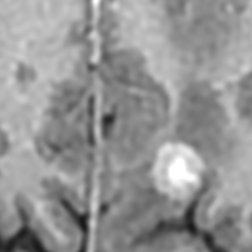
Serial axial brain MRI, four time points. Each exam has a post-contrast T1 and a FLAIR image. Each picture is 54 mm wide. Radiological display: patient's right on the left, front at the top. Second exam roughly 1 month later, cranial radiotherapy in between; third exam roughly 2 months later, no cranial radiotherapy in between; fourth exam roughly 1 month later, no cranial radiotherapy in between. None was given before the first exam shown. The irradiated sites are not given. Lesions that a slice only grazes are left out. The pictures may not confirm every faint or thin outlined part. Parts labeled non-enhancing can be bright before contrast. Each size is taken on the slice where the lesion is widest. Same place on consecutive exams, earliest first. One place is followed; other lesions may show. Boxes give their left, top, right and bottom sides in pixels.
First exam: 14 × 12 mm, 0.94 mL, box left=150, top=142, right=205, bottom=202.
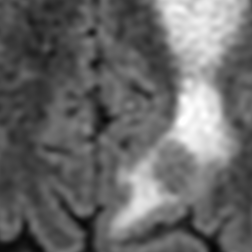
First exam, FLAIR: edema 58 × 32 mm at this level, 11 mL in all.
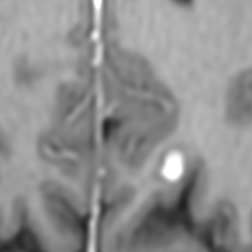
Second exam: 8 × 6 mm, 0.16 mL, box left=160, top=149, right=185, bottom=182.
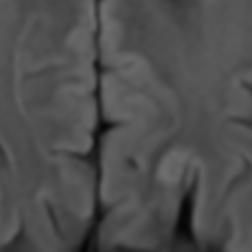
Second exam, FLAIR: no edema outlined at this level.
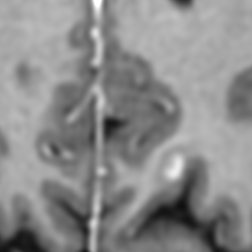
Third exam: 7 × 5 mm, 0.08 mL, box left=163, top=155, right=185, bottom=182.
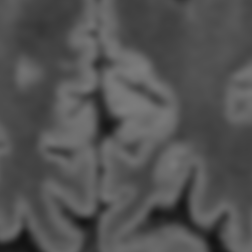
Third exam, FLAIR: edema 6 × 2 mm at this level, 0.08 mL in all.
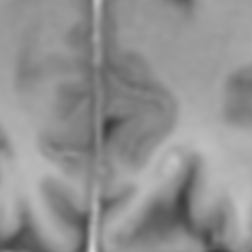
Fourth exam: 6 × 4 mm, 0.06 mL, faint, box left=159, top=152, right=179, bottom=175.
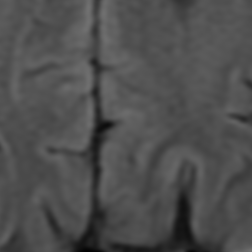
Fourth exam, FLAIR: no edema outlined at this level.
- A lesion in the left parietal lobe is followed.
- On the second exam, it decreased from 14 to 8 mm (volume 0.94 to 0.16 mL).
- On the third exam, it measures 7 mm, previously 8 mm (volume 0.16 to 0.08 mL).
- On the fourth exam, it measures 6 mm against 7 mm before (volume 0.08 to 0.06 mL).
- Over the same time the edema decreased from 11 to 0.03 mL.